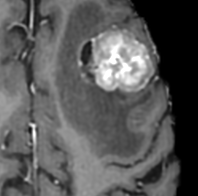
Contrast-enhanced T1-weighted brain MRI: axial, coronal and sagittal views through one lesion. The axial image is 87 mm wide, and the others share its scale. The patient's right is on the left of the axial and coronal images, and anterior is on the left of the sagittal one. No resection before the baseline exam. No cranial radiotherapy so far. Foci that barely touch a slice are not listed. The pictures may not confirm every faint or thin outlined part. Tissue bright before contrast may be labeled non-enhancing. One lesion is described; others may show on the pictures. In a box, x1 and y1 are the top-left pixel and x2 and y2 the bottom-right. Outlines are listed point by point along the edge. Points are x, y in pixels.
Axial: 37 × 33 mm in two parts, parts at box x1=78 y1=28 x2=154 y2=95 and outline 145,27 148,27 148,33 153,43 156,46 156,51 159,59 156,59 151,49 151,46 144,31.
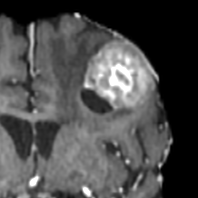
Coronal: 40 × 34 mm, box x1=78 y1=28 x2=159 y2=118.
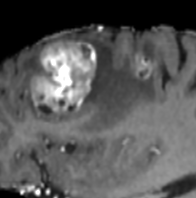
Sagittal: 39 × 34 mm, box x1=28 y1=31 x2=97 y2=116.
There is an enhancing mass in the left frontal lobe. Overall size: 37 × 33 mm axially, 41 mm craniocaudally; volume 18 mL. The non-enhancing core makes up 9% of its volume.